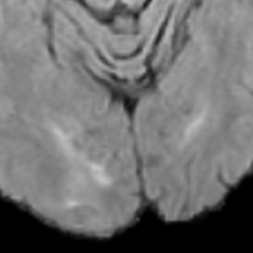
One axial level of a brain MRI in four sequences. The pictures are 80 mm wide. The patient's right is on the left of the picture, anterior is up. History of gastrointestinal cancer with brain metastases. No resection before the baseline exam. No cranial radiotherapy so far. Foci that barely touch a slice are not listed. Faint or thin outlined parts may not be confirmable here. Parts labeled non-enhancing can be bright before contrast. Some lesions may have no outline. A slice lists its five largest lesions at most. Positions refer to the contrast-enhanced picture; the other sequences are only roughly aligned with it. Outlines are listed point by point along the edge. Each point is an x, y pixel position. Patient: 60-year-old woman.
T2 FLAIR image.
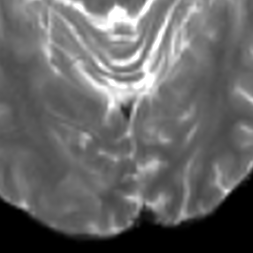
T2-weighted image.
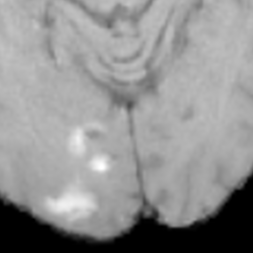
Unenhanced T1-weighted image.
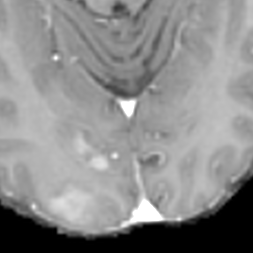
T1-weighted post-gadolinium image.
{"lesion 1": "metastatic lesion in the right parieto-occipital region, 16 × 14 mm, with a part labeled non-enhancing; outline 69,183 78,185 86,192 92,192 95,201 99,204 93,213 92,220 85,225 73,225 59,214 48,211 48,199 60,198 68,189", "lesion 2": "metastasis in the right parieto-occipital region, 19 × 11 mm, with a part labeled non-enhancing, edema 25 × 8 mm beside it; outline 73,123 92,126 86,132 86,139 97,152 108,155 110,169 107,174 95,174 89,170 86,155 74,159 68,152 70,126"}